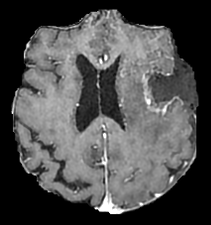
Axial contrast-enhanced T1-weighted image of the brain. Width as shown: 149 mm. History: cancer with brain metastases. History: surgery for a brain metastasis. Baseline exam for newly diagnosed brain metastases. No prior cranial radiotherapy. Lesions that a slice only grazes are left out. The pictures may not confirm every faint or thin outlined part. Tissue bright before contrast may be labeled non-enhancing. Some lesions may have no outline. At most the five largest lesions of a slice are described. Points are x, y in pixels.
There is a surgical cavity in the left fronto-insular region, 34 × 25 mm on this slice. Position: (159, 90).